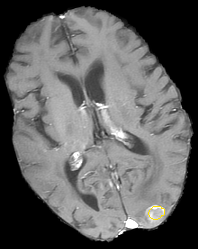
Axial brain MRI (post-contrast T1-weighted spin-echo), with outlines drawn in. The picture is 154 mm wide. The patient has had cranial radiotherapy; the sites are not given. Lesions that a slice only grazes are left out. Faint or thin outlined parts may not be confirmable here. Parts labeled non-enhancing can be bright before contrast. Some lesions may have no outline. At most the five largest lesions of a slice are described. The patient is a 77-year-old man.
Yellow: tumor.
- In the left occipital lobe there is an enhancing metastasis, 12 × 10 mm.